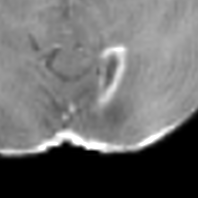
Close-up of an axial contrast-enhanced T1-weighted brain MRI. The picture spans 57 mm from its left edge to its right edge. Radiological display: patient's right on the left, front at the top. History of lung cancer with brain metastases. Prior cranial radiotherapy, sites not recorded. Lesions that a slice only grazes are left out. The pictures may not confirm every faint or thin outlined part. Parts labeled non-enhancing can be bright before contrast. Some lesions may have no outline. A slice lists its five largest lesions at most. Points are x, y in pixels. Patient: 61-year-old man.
There is a surgical cavity in the left cerebellar hemisphere, 13 × 4 mm on this slice. Position: (110, 62). In the left cerebellar hemisphere there is enhancement along the surgical cavity, 20 mm long and up to 4 mm thick. In the picture: (118, 50).